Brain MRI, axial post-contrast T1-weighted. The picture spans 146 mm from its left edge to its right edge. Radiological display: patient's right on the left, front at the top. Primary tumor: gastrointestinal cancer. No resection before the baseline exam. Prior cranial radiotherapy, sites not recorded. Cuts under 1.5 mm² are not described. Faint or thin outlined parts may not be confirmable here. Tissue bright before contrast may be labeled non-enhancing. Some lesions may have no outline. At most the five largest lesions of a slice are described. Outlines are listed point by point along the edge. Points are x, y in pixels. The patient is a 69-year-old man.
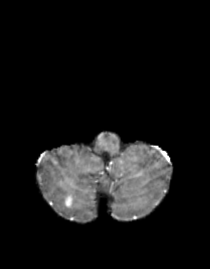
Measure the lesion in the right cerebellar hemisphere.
About 10 × 8 mm.
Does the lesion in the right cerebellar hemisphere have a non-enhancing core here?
No non-enhancing core is outlined in it.